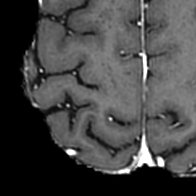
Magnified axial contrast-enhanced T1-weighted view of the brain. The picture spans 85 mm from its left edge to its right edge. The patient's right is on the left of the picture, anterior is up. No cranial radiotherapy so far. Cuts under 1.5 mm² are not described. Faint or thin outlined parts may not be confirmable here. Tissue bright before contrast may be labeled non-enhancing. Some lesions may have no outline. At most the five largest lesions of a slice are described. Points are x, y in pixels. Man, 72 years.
Findings: An enhancing metastasis in the paramedian frontoparietal region measures 10 × 2 mm. Location in the picture: (145, 56).
Impression: Enhancing metastasis in the paramedian frontoparietal region.